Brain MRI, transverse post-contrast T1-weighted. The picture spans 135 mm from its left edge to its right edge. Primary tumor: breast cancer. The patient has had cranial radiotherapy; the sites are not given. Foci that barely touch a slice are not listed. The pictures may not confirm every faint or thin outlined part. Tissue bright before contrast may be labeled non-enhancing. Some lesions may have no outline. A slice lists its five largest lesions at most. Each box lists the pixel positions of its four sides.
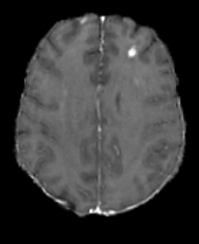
Two metastases lie at this level. An enhancing lesion, 8 × 7 mm, lies in the right frontal lobe. Location in the picture: box left=78, top=15, right=89, bottom=25. An enhancing lesion in the left frontal lobe measures 10 × 7 mm. Position: box left=127, top=44, right=137, bottom=58.